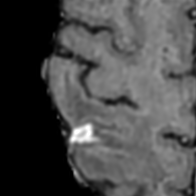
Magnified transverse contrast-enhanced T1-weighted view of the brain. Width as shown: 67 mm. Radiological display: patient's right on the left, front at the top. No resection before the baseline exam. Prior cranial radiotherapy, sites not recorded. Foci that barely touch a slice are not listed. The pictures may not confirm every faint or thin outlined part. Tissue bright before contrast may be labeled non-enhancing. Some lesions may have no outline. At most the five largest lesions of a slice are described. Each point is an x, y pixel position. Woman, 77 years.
- In the right parietal lobe there is an enhancing metastasis, 11 × 8 mm. Location in the picture: (85, 134).